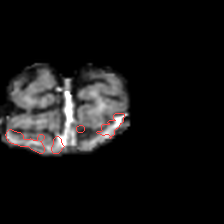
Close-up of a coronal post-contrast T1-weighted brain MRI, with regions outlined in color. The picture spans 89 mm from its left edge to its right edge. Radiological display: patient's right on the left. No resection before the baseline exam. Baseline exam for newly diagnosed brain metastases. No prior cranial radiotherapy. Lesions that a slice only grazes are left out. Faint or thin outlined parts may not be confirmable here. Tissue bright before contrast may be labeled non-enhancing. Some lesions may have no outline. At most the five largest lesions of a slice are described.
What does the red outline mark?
There is a plaque-like enhancing deposit over the right frontal region, measuring 24 mm from end to end in two parts. Over the left frontal region there is a thin, surface-based enhancing metastasis, 20 mm from end to end in two parts.